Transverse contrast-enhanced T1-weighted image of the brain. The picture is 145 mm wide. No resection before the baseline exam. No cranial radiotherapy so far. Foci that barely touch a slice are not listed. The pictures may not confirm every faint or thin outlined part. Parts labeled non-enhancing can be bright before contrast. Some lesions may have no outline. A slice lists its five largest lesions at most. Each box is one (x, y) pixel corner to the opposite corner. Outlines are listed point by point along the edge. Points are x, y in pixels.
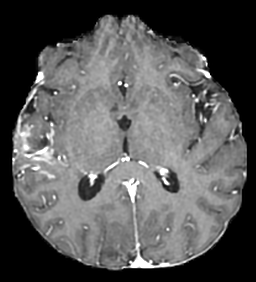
In the right cerebral hemisphere there is an enhancing metastasis, 36 × 33 mm in ten parts. Location in the picture: largest parts at box (15, 124) to (32, 152) and outline 48,147 54,149 53,159 51,159 50,161 53,163 58,163 57,165 50,166 44,161 30,161 33,158 33,156 38,157 40,153 43,153 45,151 49,152 51,150 and outline 35,165 40,165 43,171 47,171 51,175 54,175 54,178 49,178 46,175 44,174 41,174 39,172 39,170 37,168 34,167. In the right temporoparietal region there is a lesion, 11 × 3 mm in two parts. Its enhancement is faint at this level. Location in the picture: parts at box (34, 207) to (39, 211) and box (49, 203) to (52, 205). A faint lesion in the right subinsular region measures 2 mm. In the picture: box (61, 120) to (64, 123).